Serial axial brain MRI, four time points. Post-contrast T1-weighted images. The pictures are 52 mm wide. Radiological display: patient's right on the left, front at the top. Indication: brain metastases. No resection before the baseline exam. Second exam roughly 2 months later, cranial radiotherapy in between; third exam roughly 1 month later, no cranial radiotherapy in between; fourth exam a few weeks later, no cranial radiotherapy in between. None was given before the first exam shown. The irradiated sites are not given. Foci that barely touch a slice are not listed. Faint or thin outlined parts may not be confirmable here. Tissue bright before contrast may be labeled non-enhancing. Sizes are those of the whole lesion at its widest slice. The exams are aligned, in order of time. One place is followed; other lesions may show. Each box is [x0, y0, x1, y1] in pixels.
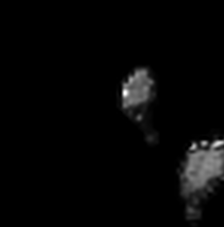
First exam: 2 mm, 0.003 mL, box [123, 90, 129, 97].
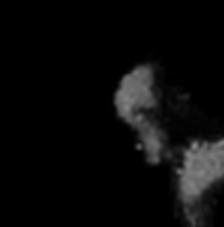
Second exam: no lesion outlined at this place.
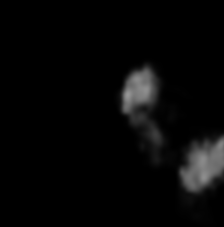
Third exam: no lesion outlined at this place.
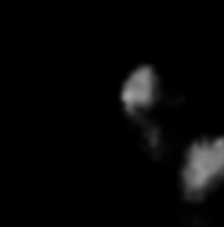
Fourth exam: no lesion outlined at this place.
- The images follow a metastasis in the right frontal region.
- On the second exam, it is not outlined any more (2 mm before).
- On the third exam, it still has no outline.
- On the fourth exam, it still has no outline.